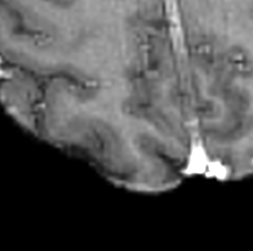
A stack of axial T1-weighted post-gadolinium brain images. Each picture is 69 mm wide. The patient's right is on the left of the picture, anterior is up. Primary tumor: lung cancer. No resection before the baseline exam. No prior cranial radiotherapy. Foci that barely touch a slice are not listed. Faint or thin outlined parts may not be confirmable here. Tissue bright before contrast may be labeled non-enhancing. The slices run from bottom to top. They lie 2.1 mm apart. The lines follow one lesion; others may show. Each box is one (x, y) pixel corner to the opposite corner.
Slice 1: the lesion has no outline here.
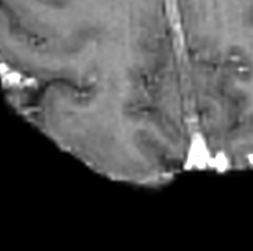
Slice 2: 4 mm, with a non-enhancing core, box (86, 81) to (96, 94).
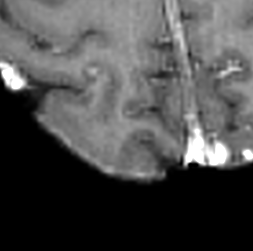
Slice 3: 4 mm, with a non-enhancing core, box (86, 81) to (96, 95).
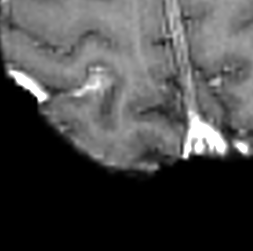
Slice 4: 11 × 7 mm, with a non-enhancing core, box (73, 76) to (112, 102).
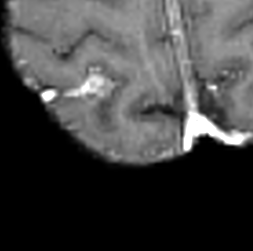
Slice 5: 14 × 6 mm, box (63, 76) to (114, 96).
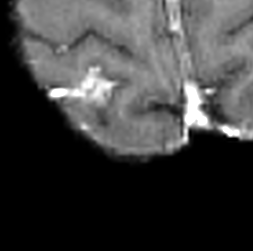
Slice 6: 13 × 10 mm, box (68, 68) to (114, 104).
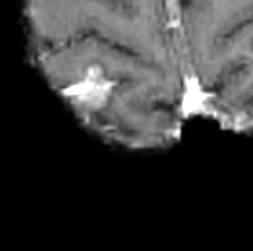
Slice 7: 12 × 12 mm, box (71, 68) to (114, 112).
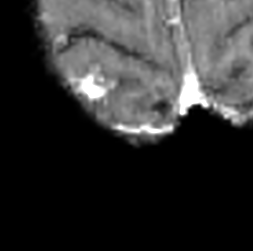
Slice 8: 10 × 9 mm, box (78, 68) to (114, 102).
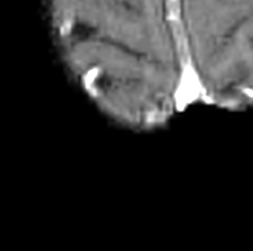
Slice 9: the lesion has no outline here.
There is a metastasis in the right parietal lobe. Overall size: 14 × 8 mm axially, 15 mm craniocaudally; volume 0.65 mL. The non-enhancing core makes up 7% of its volume.